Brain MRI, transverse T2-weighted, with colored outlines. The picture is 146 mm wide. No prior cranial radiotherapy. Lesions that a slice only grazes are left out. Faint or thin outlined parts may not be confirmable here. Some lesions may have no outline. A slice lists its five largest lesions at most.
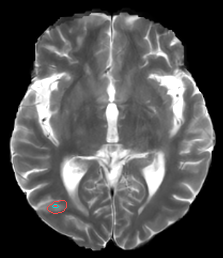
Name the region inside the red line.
T2-bright signal (edema), covering 0.7 cm² of this slice.
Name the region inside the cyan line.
In the right parieto-occipital region there is a metastasis, 3 mm.